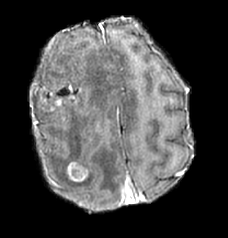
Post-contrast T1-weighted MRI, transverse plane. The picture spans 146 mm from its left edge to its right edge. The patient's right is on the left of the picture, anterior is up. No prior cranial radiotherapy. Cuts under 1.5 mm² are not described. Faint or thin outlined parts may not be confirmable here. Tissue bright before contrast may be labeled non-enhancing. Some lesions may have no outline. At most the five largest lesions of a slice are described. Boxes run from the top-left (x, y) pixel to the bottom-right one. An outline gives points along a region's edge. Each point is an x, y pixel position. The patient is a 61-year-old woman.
Findings: Postoperative cavity in the right frontal lobe, 22 × 18 mm. Position: parts at outline 34,99 39,102 38,112 34,110 and outline 68,80 71,82 69,88 74,90 76,96 72,97 69,101 56,104 50,99 49,99 47,103 43,101 43,86 47,87 48,91 54,85. Enhancing tissue at the cavity margin, 9 × 4 mm in two parts, lies in the right frontal lobe. Position: parts at box (49, 106) to (56, 112) and box (57, 103) to (62, 106). There is an enhancing metastasis in the right frontoparietal region, measuring 16 × 14 mm. In the picture: outline 71,161 77,161 89,169 90,175 85,181 71,182 69,180 66,175 66,167. Enhancement along the surgical cavity in the right frontal lobe measures 4 mm. Location in the picture: box (68, 84) to (72, 90). Enhancement along the surgical cavity, 3 mm, lies in the right frontal lobe. Location in the picture: box (71, 96) to (75, 100).
Impression: Metastatic lesion in the right frontoparietal region.